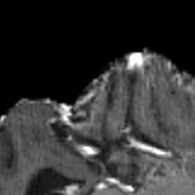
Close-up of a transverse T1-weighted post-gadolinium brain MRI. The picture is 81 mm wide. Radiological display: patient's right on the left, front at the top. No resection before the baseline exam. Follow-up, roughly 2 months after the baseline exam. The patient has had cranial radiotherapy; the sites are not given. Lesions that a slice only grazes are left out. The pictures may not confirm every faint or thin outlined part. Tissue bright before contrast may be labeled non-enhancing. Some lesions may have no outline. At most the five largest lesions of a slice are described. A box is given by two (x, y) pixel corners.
- In the paramedian frontal region there is an enhancing nodule, 9 × 7 mm. Position: box (127, 52)-(146, 69).